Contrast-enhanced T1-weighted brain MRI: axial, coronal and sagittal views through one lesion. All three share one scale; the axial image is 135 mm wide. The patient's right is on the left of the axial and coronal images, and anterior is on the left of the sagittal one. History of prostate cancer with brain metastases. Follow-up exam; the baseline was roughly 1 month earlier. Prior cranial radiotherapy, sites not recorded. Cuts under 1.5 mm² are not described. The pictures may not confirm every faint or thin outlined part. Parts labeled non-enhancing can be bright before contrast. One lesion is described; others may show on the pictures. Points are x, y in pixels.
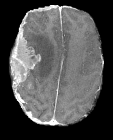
Axial: 144 mm from end to end in three parts, parts at (23, 59) and (26, 112) and (46, 8).
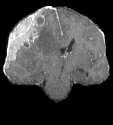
Coronal: 98 mm long and up to 26 mm thick, (25, 33).
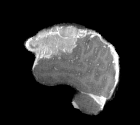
Sagittal: 122 mm from end to end in three parts, parts at (47, 41) and (116, 57) and (92, 37).
- The images show a plaque-like enhancing deposit over the right cerebral hemisphere.
- It extends over 144 mm in the axial plane and 99 mm in height; volume 89 mL.
- The part labeled non-enhancing makes up 17% of its volume.